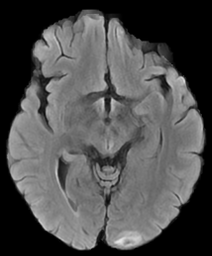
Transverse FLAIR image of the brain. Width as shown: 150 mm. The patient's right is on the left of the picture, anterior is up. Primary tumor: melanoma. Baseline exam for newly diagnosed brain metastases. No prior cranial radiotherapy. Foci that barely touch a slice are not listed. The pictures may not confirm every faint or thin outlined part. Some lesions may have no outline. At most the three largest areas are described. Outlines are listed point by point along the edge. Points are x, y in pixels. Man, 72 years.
- Edema of 21 × 14 mm is seen at this level, with no outlined lesion in it. Extent of the bright signal: outline 126,229 140,233 144,242 130,250 116,246 113,240.